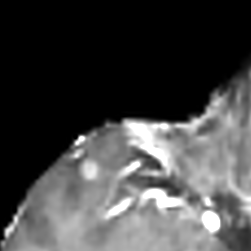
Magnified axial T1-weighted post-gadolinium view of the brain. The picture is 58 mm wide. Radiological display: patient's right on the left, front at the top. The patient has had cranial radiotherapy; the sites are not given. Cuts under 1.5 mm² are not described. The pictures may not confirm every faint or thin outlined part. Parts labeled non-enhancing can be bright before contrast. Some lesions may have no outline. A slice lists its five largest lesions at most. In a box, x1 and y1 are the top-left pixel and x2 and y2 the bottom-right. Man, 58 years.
{"lesion 1": "metastasis in the right temporal lobe, 6 × 5 mm; box x1=78 y1=158 x2=100 y2=179"}